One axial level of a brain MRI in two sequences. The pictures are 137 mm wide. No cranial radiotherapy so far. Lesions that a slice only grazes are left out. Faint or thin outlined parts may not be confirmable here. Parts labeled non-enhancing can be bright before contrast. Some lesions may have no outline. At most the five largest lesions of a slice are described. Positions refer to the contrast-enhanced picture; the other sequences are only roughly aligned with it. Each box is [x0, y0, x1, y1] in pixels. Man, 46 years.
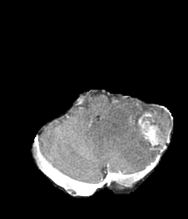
T1-weighted post-gadolinium image.
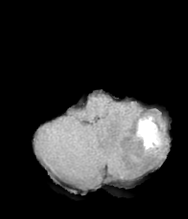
Pre-contrast T1-weighted image.
A resection cavity of 29 × 19 mm lies in the left cerebellar hemisphere. Position: box [136, 115, 163, 154]. In the left cerebellar hemisphere there is enhancing tissue at the cavity margin, 25 × 13 mm in six parts. In the picture: largest parts at box [129, 115, 132, 119] and box [142, 112, 151, 118] and box [158, 127, 160, 131].